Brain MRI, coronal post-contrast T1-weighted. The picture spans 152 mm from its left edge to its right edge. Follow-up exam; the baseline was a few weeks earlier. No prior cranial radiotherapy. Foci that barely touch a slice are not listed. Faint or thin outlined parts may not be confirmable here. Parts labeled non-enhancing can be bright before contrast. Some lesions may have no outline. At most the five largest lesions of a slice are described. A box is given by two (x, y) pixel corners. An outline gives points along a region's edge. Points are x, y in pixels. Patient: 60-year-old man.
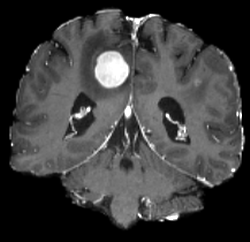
- There is a metastasis in the right frontoparietal region, measuring 25 × 23 mm. Location in the picture: outline (106, 51) (121, 52) (130, 67) (128, 78) (116, 89) (104, 89) (93, 73) (97, 56).
- Enhancement along the surgical cavity over the left parietal region measures 4 mm. It barely stands out from the surrounding brain here. Position: box (194, 82)-(200, 85).